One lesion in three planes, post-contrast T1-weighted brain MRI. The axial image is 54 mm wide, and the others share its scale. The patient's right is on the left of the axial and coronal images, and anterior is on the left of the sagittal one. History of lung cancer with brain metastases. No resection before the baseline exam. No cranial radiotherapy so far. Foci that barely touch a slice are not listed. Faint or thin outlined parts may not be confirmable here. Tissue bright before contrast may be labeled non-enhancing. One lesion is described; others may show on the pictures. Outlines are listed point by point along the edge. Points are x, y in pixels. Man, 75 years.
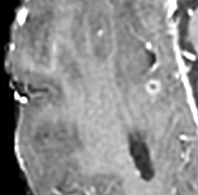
Axial: 6 × 5 mm, outline 149,79 161,80 162,90 158,99 151,99 143,87.
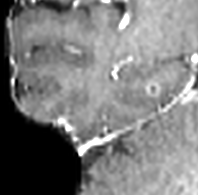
Coronal: 5 × 5 mm, outline 149,79 162,83 159,97 149,97 145,93 143,85.
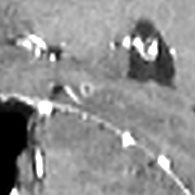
Sagittal: 6 × 5 mm, outline 80,81 95,81 98,85 97,93 90,97 81,96.
The images show an enhancing metastasis in the right temporal lobe. It measures 6 × 5 mm in the axial plane and 5 mm in total height, with a volume of 0.06 mL.